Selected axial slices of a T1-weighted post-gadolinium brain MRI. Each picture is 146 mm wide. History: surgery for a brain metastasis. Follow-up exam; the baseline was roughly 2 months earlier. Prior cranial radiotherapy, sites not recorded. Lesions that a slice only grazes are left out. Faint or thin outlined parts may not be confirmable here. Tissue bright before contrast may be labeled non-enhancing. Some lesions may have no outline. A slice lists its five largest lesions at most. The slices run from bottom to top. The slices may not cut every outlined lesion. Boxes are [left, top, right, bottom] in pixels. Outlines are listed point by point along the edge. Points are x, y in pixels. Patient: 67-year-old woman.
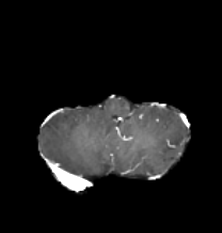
Slice 1: No lesion marked on this slice.
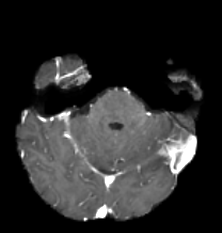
Slice 2: No lesion marked on this slice.
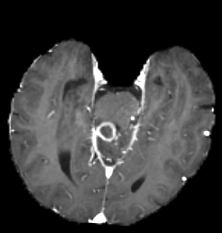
Slice 3: Enhancing metastasis in the right posterior fossa, 16 × 14 mm.
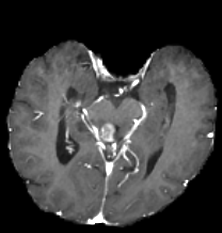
Slice 4: Enhancing lesion in the right posterior fossa, 13 × 12 mm.
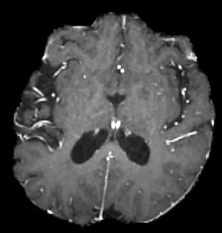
Slice 5: No metastasis is outlined at this level.
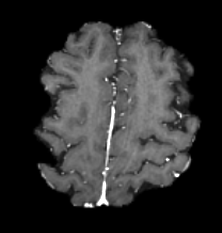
Slice 6: No metastasis is outlined at this level.
Findings: A single metastasis is outlined in the right posterior fossa: 16 × 14 mm, 1.5 mL.